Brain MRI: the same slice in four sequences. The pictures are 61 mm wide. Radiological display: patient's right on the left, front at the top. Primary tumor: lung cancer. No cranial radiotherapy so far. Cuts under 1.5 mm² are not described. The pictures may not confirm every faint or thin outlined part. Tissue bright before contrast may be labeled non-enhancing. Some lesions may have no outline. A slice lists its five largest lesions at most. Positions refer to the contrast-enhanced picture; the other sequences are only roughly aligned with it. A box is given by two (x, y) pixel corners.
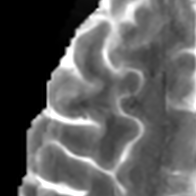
T2-weighted image.
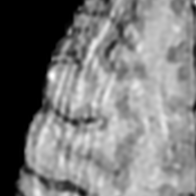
T1-weighted post-gadolinium image.
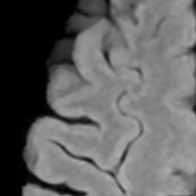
FLAIR image.
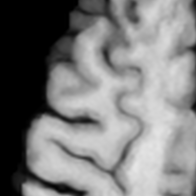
Pre-contrast T1-weighted image.
An enhancing lesion in the right frontal region measures 5 mm. No surrounding edema is seen on this slice. Position: box (49, 69)-(56, 84).